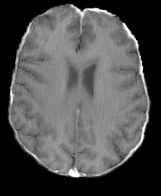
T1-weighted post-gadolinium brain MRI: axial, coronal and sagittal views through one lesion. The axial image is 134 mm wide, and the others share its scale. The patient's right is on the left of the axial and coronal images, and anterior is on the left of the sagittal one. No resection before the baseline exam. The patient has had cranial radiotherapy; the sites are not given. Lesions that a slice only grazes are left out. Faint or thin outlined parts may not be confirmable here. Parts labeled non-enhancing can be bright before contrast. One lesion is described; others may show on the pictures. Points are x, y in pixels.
Axial: 126 mm long and up to 5 mm thick, (21, 46).
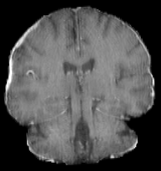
Coronal: 77 mm long and up to 5 mm thick, (10, 75).
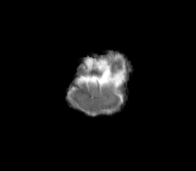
Sagittal: 58 mm from end to end in three parts, parts at (103, 75) and (80, 88) and (79, 93).
There is a plaque-like enhancing deposit over the right cerebral hemisphere. It extends over 126 mm in the axial plane and 76 mm in height; volume 16 mL.